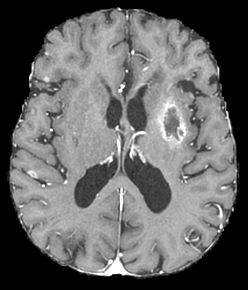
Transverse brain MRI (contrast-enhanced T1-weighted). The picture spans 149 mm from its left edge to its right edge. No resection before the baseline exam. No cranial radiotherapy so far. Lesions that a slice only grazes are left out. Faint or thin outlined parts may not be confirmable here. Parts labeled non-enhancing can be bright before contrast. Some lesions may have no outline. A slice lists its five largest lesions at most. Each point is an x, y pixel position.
- An enhancing nodule, 8 × 5 mm, lies in the right temporoparietal region. Location in the picture: (32, 173).
- There is an enhancing lesion in the right frontal lobe, measuring 4 mm. Position: (46, 79).
- An enhancing lesion, 30 × 18 mm, lies in the left subinsular region. It is ring-enhancing. In the picture: (172, 126).
- In the left frontal lobe there is a lesion, 2 mm. It barely stands out from the surrounding brain here. Position: (207, 75).